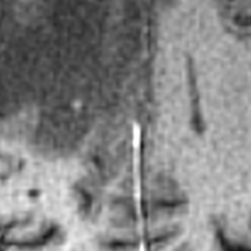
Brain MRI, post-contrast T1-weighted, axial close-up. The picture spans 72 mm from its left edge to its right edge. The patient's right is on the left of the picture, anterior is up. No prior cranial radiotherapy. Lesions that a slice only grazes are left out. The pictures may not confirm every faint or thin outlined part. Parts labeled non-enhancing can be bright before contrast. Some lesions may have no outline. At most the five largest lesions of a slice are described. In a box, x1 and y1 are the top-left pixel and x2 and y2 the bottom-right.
Findings: An enhancing metastasis, 5 mm, lies in the right frontoparietal region. Location in the picture: box x1=70 y1=99 x2=82 y2=114.
Impression: Enhancing metastasis in the right frontoparietal region.